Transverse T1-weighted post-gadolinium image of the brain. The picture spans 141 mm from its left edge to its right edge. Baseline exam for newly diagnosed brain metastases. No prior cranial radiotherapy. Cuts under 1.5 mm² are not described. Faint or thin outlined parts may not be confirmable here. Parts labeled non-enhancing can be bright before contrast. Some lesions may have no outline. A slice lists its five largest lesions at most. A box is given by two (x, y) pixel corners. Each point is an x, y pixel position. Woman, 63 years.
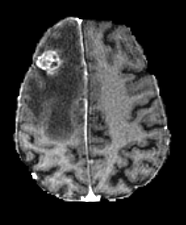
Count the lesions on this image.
Two: 22 × 21 mm in the right frontal lobe and 4 mm in the paramedian parietal region.
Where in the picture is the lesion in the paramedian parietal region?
Box (89, 159)-(93, 164).
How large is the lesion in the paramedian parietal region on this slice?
About 4 mm.